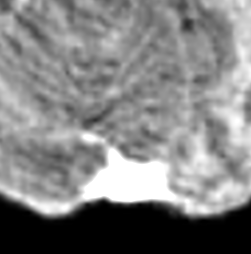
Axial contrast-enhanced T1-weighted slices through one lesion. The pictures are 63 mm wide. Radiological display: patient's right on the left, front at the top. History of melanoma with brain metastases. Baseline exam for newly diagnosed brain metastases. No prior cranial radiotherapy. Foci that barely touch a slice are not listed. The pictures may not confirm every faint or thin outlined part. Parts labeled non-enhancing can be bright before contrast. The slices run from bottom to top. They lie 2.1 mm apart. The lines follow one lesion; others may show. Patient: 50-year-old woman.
Slice 1: the lesion has no outline here.
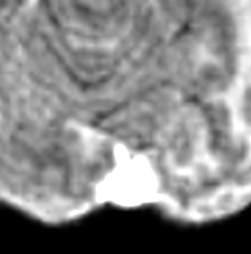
Slice 2: 7 × 5 mm.
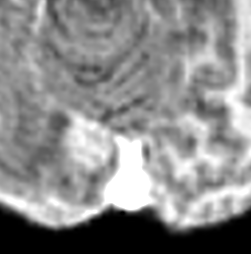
Slice 3: 13 × 10 mm.
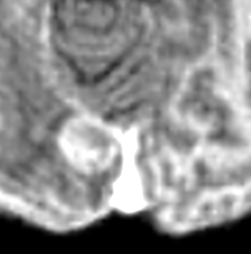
Slice 4: 16 × 12 mm.
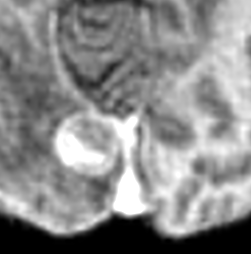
Slice 5: 18 × 15 mm.
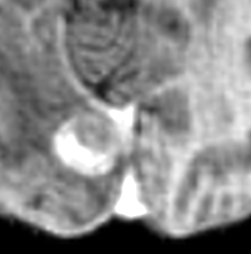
Slice 6: 19 × 16 mm.
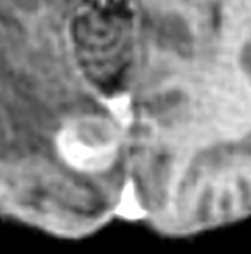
Slice 7: 18 × 17 mm.
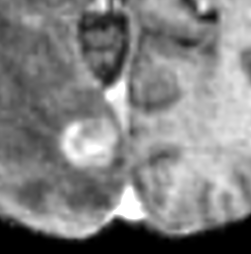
Slice 8: 16 × 14 mm.
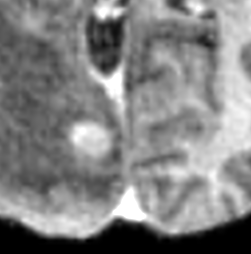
Slice 9: 11 × 9 mm.
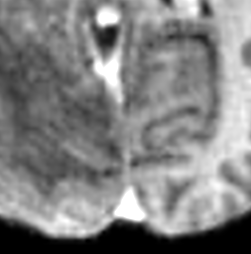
Slice 10: the lesion has no outline here.
- There is a metastasis near the tentorium on the right.
- It measures 19 × 16 mm in the axial plane and 17 mm in total height, with a volume of 2.3 mL.